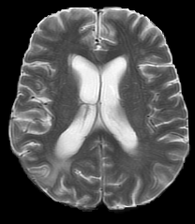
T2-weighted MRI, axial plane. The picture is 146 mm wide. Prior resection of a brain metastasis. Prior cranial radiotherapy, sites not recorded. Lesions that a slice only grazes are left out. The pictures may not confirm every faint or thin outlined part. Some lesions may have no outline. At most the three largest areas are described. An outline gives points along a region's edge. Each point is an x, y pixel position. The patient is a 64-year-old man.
- An area of bright signal 30 × 24 mm across, edema or treatment change, touches no outlined lesion on this slice. Extent of the bright signal: outline 49,154 62,157 68,157 72,161 70,166 70,170 63,171 59,175 55,186 51,188 43,188 37,181 34,171 42,170 47,173 50,170 52,165 49,161.